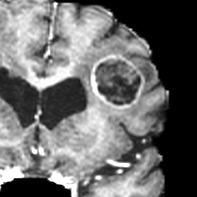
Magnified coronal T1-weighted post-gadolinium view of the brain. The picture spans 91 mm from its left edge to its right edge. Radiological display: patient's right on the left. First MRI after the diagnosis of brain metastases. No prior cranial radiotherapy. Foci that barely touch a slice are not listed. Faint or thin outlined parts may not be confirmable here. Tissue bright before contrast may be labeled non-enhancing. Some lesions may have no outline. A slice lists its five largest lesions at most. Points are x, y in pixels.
In the left frontal lobe there is a ring-enhancing metastasis, 28 × 24 mm. It is ring-enhancing. In the picture: (115, 80).